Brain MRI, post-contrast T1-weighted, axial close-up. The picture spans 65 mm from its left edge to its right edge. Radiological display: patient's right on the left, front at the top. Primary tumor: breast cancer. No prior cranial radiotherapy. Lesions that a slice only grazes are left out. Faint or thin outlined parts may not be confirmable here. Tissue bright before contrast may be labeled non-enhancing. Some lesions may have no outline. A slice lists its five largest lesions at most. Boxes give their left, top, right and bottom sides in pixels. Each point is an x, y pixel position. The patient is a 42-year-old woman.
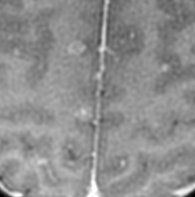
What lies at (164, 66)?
There is an enhancing metastasis in the left frontal lobe, measuring 2 mm.
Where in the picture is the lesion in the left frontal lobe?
Box left=162, top=64, right=168, bottom=70.
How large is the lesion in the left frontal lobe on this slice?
About 2 mm.